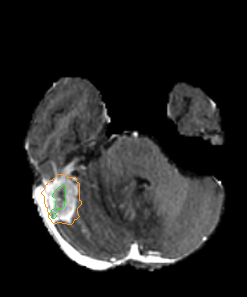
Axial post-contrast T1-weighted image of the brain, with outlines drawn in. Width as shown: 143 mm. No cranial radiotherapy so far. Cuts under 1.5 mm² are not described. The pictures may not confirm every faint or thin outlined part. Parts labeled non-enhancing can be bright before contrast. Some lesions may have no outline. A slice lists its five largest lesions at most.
Orange: tumor; green: non-enhancing core.
An enhancing metastasis near the tentorium on the right measures 29 × 22 mm. Its center does not enhance.